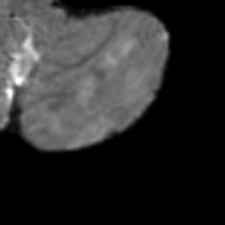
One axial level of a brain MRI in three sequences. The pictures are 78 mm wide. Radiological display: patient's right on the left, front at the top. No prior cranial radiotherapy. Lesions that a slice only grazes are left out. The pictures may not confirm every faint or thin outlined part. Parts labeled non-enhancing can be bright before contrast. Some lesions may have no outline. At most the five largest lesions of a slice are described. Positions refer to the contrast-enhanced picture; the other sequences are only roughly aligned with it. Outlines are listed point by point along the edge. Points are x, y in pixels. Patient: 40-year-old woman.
T2-weighted image.
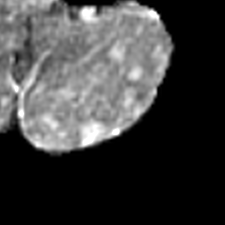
T1-weighted post-gadolinium image.
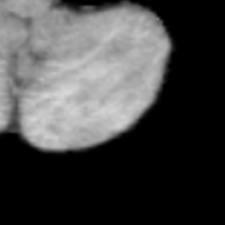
Pre-contrast T1-weighted image.
Findings: There is an enhancing lesion in the left cerebellar hemisphere, measuring 11 × 5 mm in two parts. Bright T2/FLAIR signal (edema) of 7 × 5 mm is outlined beside it. Location in the picture: parts at outline (44, 113) (52, 113) (52, 118) (58, 121) (56, 130) (42, 124) and outline (59, 133) (64, 133) (64, 139) (58, 138). There is a metastasis in the left cerebellar hemisphere, measuring 7 × 6 mm. Location in the picture: outline (68, 84) (72, 85) (76, 98) (71, 101) (65, 101) (58, 91) (62, 90). A lesion, 18 × 13 mm in four parts, lies in the left cerebellar hemisphere. Its enhancement is faint at this level. T2/FLAIR-bright signal of 11 × 7 mm, in keeping with edema, is outlined beside it. Location in the picture: largest parts at outline (83, 91) (87, 92) (87, 97) (85, 100) (85, 103) (83, 105) (80, 105) (77, 109) (73, 109) (72, 106) (77, 104) (78, 100) (82, 97) (82, 92) and outline (97, 64) (102, 64) (104, 70) (106, 67) (107, 73) (101, 85) (91, 86) (86, 74) (88, 72) (93, 74) (92, 68) and outline (94, 94) (103, 94) (105, 99) (92, 105) (90, 100). An enhancing lesion, 10 × 8 mm, lies in the left cerebellar hemisphere. Position: outline (85, 125) (103, 126) (105, 134) (96, 145) (82, 146) (82, 128). There is a metastasis in the left cerebellar hemisphere, measuring 6 × 6 mm. The bright T2/FLAIR signal around it joins that of the neighboring lesion. Position: outline (112, 43) (125, 44) (124, 61) (110, 58).
Impression: Multiple brain metastases.